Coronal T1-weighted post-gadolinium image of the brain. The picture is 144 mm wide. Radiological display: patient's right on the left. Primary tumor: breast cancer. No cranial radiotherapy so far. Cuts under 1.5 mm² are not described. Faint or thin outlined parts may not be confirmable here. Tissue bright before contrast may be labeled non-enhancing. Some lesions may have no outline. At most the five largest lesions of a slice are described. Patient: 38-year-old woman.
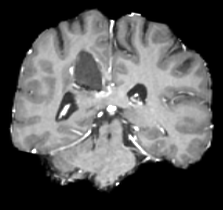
- Postoperative cavity in the right cerebral hemisphere, 30 × 20 mm.
- There is enhancing tissue at the cavity margin in the right cerebral hemisphere, measuring 32 × 24 mm in three parts.